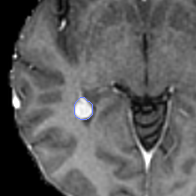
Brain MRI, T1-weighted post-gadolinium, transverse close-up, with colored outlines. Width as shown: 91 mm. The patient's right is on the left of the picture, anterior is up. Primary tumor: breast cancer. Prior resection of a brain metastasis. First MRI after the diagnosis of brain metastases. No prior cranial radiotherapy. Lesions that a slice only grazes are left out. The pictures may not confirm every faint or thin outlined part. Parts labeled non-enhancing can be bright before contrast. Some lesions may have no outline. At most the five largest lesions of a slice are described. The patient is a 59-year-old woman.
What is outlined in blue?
There is an enhancing nodule in the right cerebral hemisphere, measuring 10 × 9 mm.